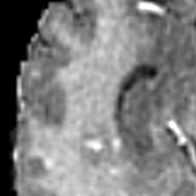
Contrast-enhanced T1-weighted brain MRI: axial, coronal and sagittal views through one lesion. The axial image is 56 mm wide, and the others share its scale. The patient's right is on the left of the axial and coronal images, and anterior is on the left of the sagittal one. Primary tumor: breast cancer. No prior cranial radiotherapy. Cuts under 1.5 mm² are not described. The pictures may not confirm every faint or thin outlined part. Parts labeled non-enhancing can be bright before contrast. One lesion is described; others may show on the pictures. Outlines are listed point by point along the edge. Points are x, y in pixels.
Axial: 5 × 4 mm, outline (91, 138) (100, 138) (104, 141) (101, 153) (95, 153) (93, 149) (87, 147) (87, 142).
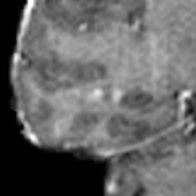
Coronal: 6 × 5 mm, outline (90, 87) (101, 87) (104, 90) (104, 99) (101, 102) (87, 101) (87, 90).
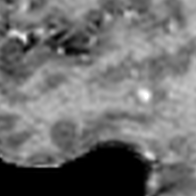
Sagittal: 6 × 5 mm, outline (139, 86) (154, 91) (153, 103) (137, 100).
- The images show an enhancing metastasis in the right temporal lobe.
- Overall size: 5 × 4 mm axially, 4 mm craniocaudally; volume 0.05 mL.